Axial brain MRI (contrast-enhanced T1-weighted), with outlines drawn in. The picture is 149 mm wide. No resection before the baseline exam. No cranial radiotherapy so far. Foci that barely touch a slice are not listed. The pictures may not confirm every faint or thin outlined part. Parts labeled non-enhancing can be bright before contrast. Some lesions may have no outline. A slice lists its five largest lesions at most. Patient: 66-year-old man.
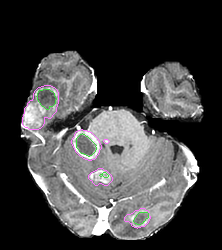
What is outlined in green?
The non-enhancing core, 16 × 12 mm.
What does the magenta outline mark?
In the right temporal lobe there is a centrally non-enhancing metastasis, 33 × 19 mm. A non-enhancing core lies within it. There is a ring-enhancing lesion near the tentorium on the right, measuring 22 × 17 mm. It enhances as a rim around a non-enhancing center. An enhancing lesion in the right posterior fossa measures 16 × 12 mm. A small part of it does not enhance. An enhancing nodule, 3 mm, lies in the brainstem. In the left parieto-occipital region there is a ring-enhancing lesion, 17 × 12 mm. A rim of enhancement surrounds a non-enhancing core.